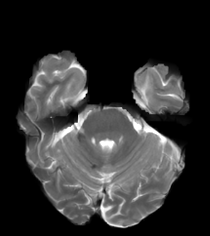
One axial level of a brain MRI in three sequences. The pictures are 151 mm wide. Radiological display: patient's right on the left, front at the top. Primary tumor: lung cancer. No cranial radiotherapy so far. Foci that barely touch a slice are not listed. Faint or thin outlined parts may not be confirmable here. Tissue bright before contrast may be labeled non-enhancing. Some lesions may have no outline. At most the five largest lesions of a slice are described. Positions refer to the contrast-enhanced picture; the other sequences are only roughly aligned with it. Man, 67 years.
T2-weighted image.
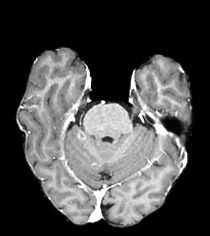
T1-weighted post-gadolinium image.
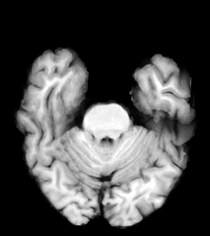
Pre-contrast T1-weighted image.
{"lesions on this slice": 3, "lesion 1": "ring-enhancing metastasis in the right temporal lobe, 16 × 12 mm, rim-enhancing", "lesion 2": "enhancing nodule near the tentorium on the right, 8 × 6 mm, non-enhancing center", "lesion 3": "enhancing lesion in the right medial cerebellum, 5 mm"}